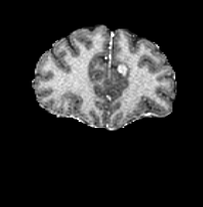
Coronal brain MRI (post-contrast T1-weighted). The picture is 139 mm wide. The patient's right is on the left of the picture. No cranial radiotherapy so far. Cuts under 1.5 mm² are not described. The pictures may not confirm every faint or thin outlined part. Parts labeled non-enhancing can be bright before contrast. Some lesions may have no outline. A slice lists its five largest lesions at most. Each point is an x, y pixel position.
{"lesion 1": "enhancing metastasis in the left frontal lobe, 10 × 8 mm; (122, 68)"}